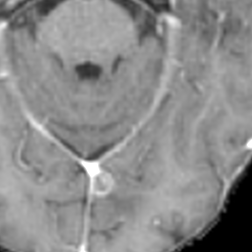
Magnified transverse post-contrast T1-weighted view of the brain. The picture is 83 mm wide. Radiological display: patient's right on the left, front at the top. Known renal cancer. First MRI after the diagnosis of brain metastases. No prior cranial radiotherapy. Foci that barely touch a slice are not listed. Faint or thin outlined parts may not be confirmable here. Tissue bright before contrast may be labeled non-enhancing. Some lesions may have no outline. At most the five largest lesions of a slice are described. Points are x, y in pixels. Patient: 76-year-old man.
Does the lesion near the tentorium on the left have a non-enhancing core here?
Yes, a non-enhancing core is outlined in it.
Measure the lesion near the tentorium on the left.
About 10 × 8 mm.